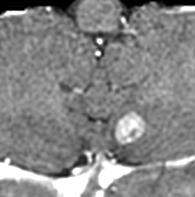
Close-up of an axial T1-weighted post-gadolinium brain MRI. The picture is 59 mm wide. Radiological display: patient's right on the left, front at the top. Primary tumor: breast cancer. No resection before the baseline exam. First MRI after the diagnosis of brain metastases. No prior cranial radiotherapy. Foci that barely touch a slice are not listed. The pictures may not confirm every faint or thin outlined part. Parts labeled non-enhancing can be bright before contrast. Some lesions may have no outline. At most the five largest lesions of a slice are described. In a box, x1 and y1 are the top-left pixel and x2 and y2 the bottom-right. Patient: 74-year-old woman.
An enhancing lesion in the left cerebellar hemisphere measures 11 × 10 mm. Position: box x1=115 y1=110 x2=145 y2=145.